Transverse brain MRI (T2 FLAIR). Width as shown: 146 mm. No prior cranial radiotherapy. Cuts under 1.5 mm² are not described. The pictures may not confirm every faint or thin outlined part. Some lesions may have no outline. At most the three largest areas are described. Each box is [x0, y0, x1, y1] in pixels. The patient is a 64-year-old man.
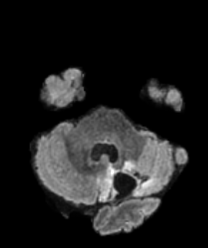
Findings: The surgical cavity in the left cerebellar hemisphere is bordered by 14 × 9 mm of bright signal, edema or treatment change. Extent of the bright signal: box [105, 165, 118, 185]. A further patch of bright signal, 10 × 6 mm, borders the same cavity. Extent of the bright signal: box [141, 179, 154, 189]. A further patch of bright signal, 11 × 7 mm, borders the same cavity. Extent of the bright signal: box [120, 162, 134, 173].
Impression: Perilesional edema.